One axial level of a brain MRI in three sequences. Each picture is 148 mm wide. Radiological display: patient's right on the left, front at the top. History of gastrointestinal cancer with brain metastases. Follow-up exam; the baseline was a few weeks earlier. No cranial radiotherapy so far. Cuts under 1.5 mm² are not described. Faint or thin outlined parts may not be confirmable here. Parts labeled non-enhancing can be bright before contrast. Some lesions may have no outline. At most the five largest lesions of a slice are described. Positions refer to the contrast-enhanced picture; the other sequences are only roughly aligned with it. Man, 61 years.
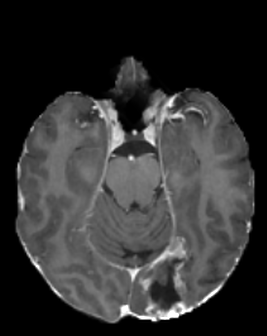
Post-contrast T1-weighted image.
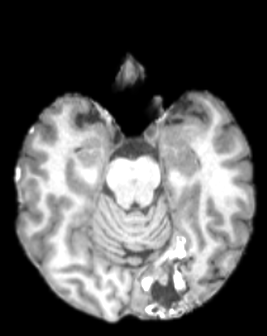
Unenhanced T1-weighted image.
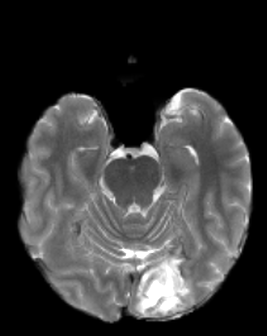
T2-weighted image.
Findings: A resection cavity of 44 × 26 mm lies near the tentorium on the left. T2/FLAIR-bright signal of 22 × 11 mm, edema or treatment change, borders it. There is enhancing tissue at the cavity margin near the tentorium on the left, measuring 37 × 16 mm in four parts. The same patch of bright signal touches it. There is enhancing tissue at the cavity margin on the left, measuring 23 mm from end to end in two parts. The same patch of bright signal touches it.
Impression: Enhancing tissue at the cavity margin near the tentorium on the left.